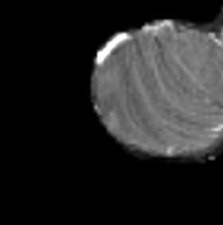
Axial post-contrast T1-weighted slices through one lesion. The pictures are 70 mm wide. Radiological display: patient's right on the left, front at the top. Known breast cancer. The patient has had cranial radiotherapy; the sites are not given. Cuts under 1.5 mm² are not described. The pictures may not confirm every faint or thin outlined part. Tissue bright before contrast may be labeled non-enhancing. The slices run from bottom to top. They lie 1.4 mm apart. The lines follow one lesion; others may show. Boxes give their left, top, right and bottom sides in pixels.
Slice 1: the lesion has no outline here.
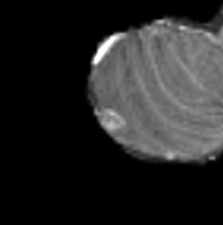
Slice 2: 10 × 7 mm, box left=102, top=108, right=126, bottom=131.
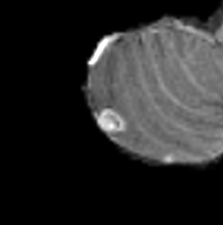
Slice 3: 10 × 9 mm, box left=97, top=108, right=126, bottom=135.
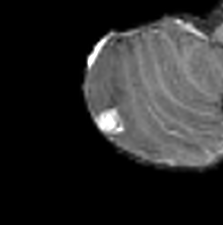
Slice 4: 10 × 9 mm, box left=97, top=108, right=126, bottom=135.
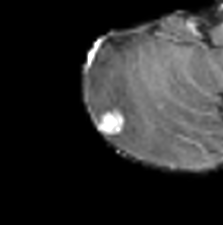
Slice 5: 10 × 8 mm, box left=97, top=108, right=126, bottom=135.
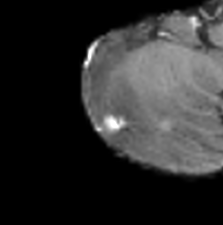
Slice 6: 8 × 8 mm, box left=104, top=115, right=128, bottom=135.
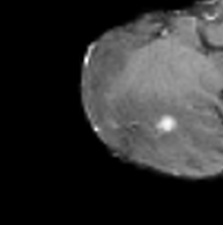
Slice 7: 3 mm, faint, box left=112, top=122, right=119, bottom=128.
- There is an enhancing nodule in the right cerebellar hemisphere.
- Overall size: 10 × 9 mm axially, 8 mm craniocaudally; volume 0.33 mL.